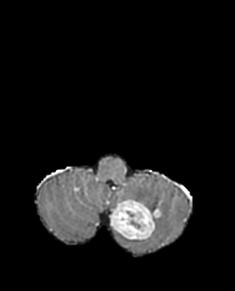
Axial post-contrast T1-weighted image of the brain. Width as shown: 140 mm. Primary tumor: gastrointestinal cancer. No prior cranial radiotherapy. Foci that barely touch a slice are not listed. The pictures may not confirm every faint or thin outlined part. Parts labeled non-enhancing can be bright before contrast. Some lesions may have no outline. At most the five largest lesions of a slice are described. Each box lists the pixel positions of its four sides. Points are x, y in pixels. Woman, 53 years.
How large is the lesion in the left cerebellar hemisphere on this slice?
About 32 × 27 mm.
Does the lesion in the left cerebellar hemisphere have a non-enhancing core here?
Yes, a non-enhancing core is outlined in it.
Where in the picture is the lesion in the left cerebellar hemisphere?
Box left=110, top=199, right=162, bottom=240.